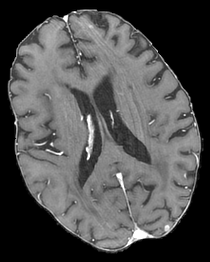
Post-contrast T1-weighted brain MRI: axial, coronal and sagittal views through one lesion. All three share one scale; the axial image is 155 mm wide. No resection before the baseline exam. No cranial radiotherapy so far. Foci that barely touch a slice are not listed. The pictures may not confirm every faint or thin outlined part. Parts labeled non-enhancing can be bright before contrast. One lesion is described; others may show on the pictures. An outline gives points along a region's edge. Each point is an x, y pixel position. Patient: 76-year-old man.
Axial: 6 × 5 mm, outline 167,224 170,225 170,230 165,232 164,226.
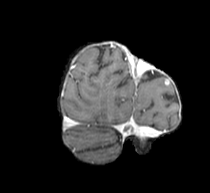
Coronal: 6 × 5 mm, outline 165,79 171,81 168,88 164,85.
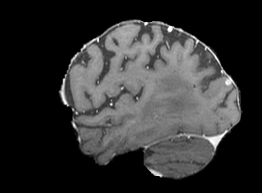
Sagittal: 7 × 5 mm, outline 226,78 232,82 230,87 225,85.
There is an enhancing lesion in the left occipital lobe. Overall size: 6 × 5 mm axially, 6 mm craniocaudally; volume 0.07 mL.